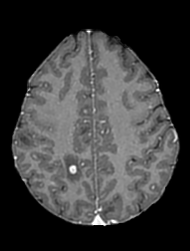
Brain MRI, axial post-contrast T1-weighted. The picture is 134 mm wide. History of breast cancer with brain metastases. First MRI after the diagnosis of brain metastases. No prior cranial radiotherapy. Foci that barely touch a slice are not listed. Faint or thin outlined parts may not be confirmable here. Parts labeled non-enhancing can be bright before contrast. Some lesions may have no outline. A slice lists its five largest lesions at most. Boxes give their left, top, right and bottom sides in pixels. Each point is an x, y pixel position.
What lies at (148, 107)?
An enhancing nodule in the left frontal lobe measures 2 mm.
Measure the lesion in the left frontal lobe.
About 2 mm.
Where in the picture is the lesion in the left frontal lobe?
Box left=148, top=107, right=151, bottom=109.